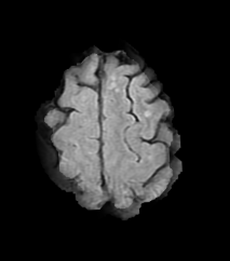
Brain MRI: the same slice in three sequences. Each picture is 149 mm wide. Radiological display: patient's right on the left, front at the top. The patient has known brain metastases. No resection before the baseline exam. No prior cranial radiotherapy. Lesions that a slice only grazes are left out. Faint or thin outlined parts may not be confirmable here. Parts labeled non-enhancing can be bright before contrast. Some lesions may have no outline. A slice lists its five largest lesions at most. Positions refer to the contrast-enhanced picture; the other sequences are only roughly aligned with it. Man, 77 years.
FLAIR image.
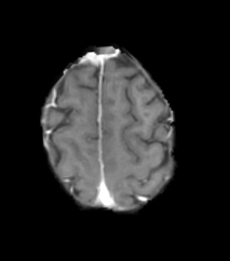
Post-contrast T1-weighted image.
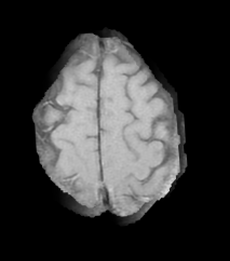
Unenhanced T1-weighted image.
- Over the paramedian frontal region there is a sheet-like enhancing lesion, 29 × 10 mm.